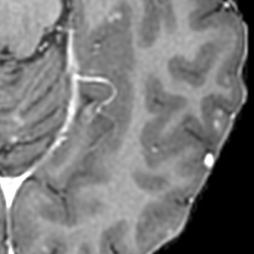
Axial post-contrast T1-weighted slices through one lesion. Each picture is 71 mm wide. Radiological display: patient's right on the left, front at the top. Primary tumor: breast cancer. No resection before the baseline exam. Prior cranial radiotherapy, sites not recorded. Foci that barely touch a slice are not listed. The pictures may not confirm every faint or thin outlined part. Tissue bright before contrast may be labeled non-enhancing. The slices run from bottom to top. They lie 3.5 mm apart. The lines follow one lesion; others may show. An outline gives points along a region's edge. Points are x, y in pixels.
Slice 1: the lesion has no outline here.
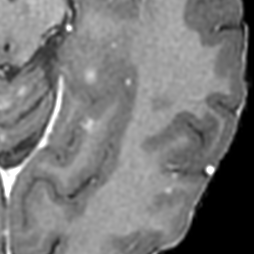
Slice 2: the lesion has no outline here.
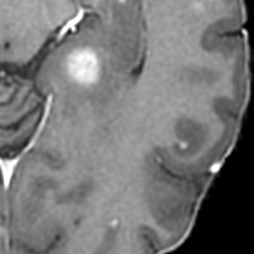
Slice 3: 11 × 11 mm, outline 85,47 95,50 102,63 102,74 91,88 70,82 64,73 67,55.
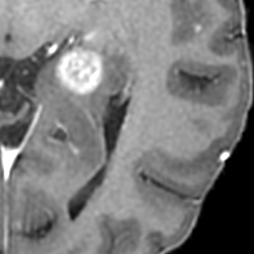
Slice 4: 14 × 13 mm, outline 73,49 88,49 102,58 102,84 87,95 76,95 56,81 62,55.
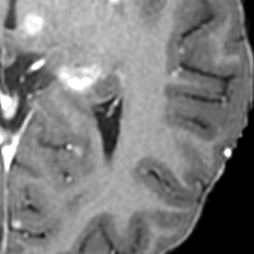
Slice 5: 13 × 10 mm, outline 68,62 95,63 102,68 102,76 84,94 66,90 57,79 57,70.
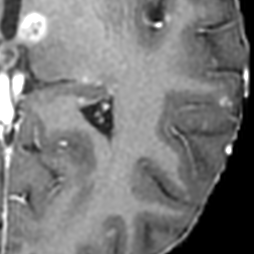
Slice 6: the lesion has no outline here.
The images show a metastasis in the left cerebral hemisphere. It measures 14 × 13 mm in the axial plane and 16 mm in total height, with a volume of 1.1 mL.